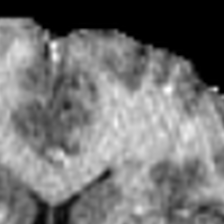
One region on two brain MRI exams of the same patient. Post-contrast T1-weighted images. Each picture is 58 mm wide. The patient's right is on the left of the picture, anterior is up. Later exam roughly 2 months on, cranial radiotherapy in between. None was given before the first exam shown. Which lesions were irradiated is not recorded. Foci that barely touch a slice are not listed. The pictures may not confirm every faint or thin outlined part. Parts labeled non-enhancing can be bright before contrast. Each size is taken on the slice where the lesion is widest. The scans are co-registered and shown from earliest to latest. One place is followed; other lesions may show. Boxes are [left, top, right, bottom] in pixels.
First exam: 3 mm, 0.01 mL, box [163, 84, 171, 93].
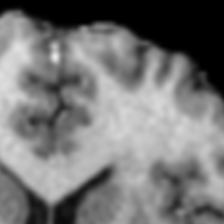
Second exam: no lesion outlined at this place.
{"lesion": "metastasis in the left frontal lobe", "second exam": "is no longer outlined (previously 3 mm)"}